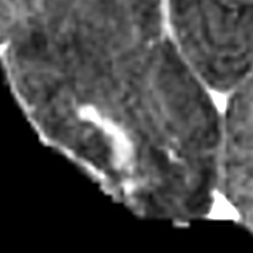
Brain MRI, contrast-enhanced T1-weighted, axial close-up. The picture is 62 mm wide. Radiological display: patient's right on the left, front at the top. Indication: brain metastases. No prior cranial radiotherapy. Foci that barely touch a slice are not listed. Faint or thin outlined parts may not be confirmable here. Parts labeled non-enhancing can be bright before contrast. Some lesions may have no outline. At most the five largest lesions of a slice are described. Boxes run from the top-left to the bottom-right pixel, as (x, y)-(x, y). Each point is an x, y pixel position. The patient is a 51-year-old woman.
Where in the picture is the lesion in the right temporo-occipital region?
Box (75, 104)-(113, 136).
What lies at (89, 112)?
Enhancing tissue at the cavity margin, 11 mm long and up to 4 mm thick, lies in the right temporo-occipital region.
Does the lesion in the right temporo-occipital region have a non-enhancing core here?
No non-enhancing core is outlined in it.